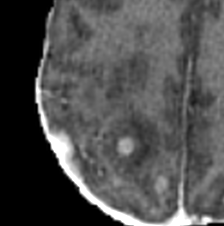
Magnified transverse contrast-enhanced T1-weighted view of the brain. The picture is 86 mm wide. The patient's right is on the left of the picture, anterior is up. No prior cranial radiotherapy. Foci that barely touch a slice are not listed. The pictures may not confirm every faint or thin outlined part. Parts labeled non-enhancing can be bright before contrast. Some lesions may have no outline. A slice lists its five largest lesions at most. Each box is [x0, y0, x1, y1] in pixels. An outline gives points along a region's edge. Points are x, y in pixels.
A plaque-like enhancing deposit over the right cerebral hemisphere measures 90 mm from end to end in two parts in the part shown. In the picture: parts at outline 43,60 43,102 51,133 54,134 63,130 72,138 73,161 85,176 87,185 99,199 116,210 145,220 145,225 124,225 120,220 105,214 96,205 91,205 80,194 78,186 72,179 63,173 59,159 45,139 41,116 38,114 36,78 and outline 50,11 54,11 54,23 51,25 49,37 49,55 43,59 45,20 48,18. A faint lesion in the right parietal lobe measures 4 mm. Position: box [114, 176, 122, 187]. In the right frontoparietal region there is a metastasis, 9 × 8 mm. In the picture: outline 118,138 132,138 134,140 132,156 118,157 116,150. A poorly enhancing lesion, 4 mm, lies in the right parietal lobe. In the picture: box [150, 207, 158, 214]. In the paramedian parietal region there is an enhancing metastasis, 7 × 6 mm. Position: outline 158,176 165,176 169,179 169,187 163,192 158,192 156,188 156,178.